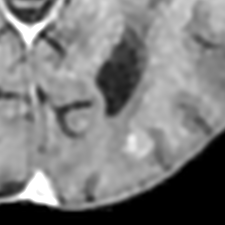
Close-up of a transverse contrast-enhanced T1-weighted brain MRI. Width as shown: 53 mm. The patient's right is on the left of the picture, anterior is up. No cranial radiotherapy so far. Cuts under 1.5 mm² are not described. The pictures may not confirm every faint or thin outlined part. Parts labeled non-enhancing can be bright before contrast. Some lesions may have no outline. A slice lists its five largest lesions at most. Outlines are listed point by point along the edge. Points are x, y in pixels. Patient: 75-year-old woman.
{"lesion 1": "enhancing lesion in the left occipital lobe, 9 × 8 mm; outline 134,128 142,128 156,142 154,149 141,162 118,151 127,143 128,132"}